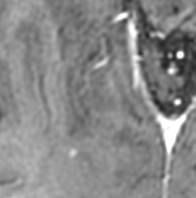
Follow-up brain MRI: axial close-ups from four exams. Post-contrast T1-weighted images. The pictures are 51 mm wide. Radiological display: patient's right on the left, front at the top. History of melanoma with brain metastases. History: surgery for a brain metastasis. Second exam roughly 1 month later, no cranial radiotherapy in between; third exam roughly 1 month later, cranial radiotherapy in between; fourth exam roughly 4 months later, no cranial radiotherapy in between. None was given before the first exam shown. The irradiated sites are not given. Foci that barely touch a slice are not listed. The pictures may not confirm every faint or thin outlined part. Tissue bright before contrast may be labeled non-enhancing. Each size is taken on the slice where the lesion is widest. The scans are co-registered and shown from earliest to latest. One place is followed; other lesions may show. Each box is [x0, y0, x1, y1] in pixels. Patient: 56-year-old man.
First exam: 3 mm, 0.01 mL, box [68, 149, 77, 160].
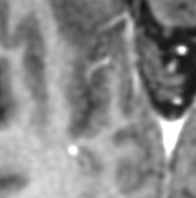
Second exam: 4 mm, 0.02 mL, box [68, 144, 80, 160].
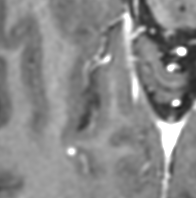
Third exam: 3 mm, 0.01 mL, box [66, 149, 74, 156].
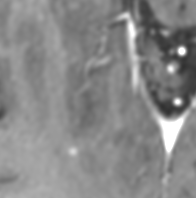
Fourth exam: 4 mm, 0.02 mL, box [66, 146, 78, 154].
- A lesion in the right temporo-occipital region is followed.
- On the second exam, it measures 4 mm against 3 mm before (volume 0.01 to 0.02 mL).
- On the third exam, it measures 3 mm, previously 4 mm (volume 0.02 to 0.01 mL).
- On the fourth exam, it measures 4 mm against 3 mm before (volume 0.01 to 0.02 mL).